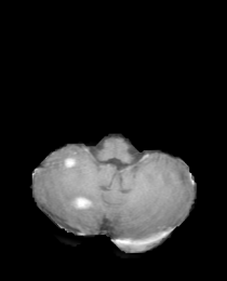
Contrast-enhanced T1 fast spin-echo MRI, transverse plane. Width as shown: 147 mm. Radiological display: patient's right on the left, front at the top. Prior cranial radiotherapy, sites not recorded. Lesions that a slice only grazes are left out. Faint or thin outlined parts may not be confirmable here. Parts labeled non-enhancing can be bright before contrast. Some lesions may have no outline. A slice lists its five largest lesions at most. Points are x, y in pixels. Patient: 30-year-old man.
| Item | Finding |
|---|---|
| Lesions on this slice | 2 |
| Lesion 1 | metastasis in the right cerebellar hemisphere, 8 × 8 mm; (68, 161) |
| Lesion 2 | enhancing lesion in the right cerebellar hemisphere, 15 × 9 mm; (78, 201) |